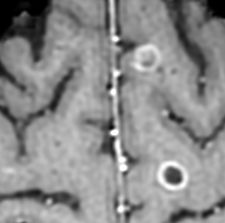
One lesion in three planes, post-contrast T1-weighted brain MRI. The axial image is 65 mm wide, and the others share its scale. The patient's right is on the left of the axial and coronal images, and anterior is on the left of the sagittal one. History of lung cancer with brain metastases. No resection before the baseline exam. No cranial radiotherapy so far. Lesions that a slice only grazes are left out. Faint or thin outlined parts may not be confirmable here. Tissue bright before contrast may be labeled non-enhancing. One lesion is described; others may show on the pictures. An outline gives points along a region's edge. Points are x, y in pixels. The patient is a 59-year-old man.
Axial: 10 × 9 mm, outline 147,43 159,46 161,64 155,72 136,72 130,66 135,48.
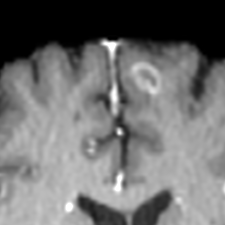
Coronal: 11 × 8 mm, outline 136,62 151,62 161,72 161,89 156,96 144,94 135,86 130,72.
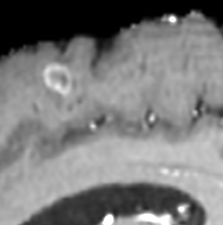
Sagittal: 11 × 9 mm, outline 49,62 61,62 70,69 72,93 69,96 57,94 43,84 43,70.
- There is an enhancing metastasis in the left frontal lobe.
- It measures 10 × 9 mm in the axial plane and 10 mm in total height, with a volume of 0.39 mL.
- The non-enhancing core makes up 10% of its volume.